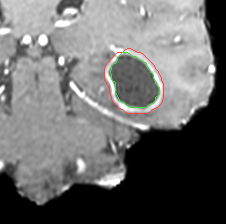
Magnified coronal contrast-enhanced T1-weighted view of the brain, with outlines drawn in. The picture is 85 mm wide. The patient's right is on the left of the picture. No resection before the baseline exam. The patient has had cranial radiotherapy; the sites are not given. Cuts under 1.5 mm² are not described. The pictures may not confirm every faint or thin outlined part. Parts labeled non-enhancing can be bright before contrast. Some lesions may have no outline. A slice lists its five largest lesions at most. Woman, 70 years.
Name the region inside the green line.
The non-enhancing core, 22 × 16 mm.
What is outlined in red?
In the left temporo-insular region there is a ring-enhancing lesion, 26 × 21 mm. It is ring-enhancing.